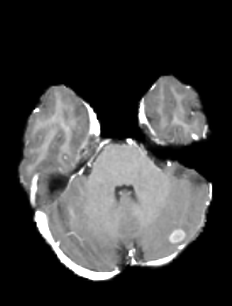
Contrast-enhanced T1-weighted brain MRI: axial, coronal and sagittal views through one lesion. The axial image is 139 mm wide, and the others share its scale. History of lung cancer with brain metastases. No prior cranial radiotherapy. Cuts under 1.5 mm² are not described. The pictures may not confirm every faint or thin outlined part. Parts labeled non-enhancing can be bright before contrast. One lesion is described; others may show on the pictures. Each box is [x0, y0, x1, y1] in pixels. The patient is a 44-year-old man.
Axial: 11 × 9 mm, box [169, 229, 186, 244].
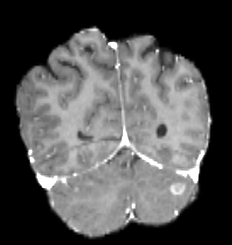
Coronal: 11 × 10 mm, box [169, 183, 186, 198].
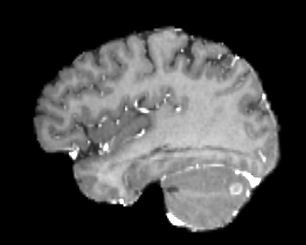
Sagittal: 10 × 10 mm, box [229, 183, 244, 198].
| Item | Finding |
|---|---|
| Lesion | enhancing nodule in the left cerebellar hemisphere |
| Size | 11 × 9 mm axial, 8 mm high, 0.42 mL |